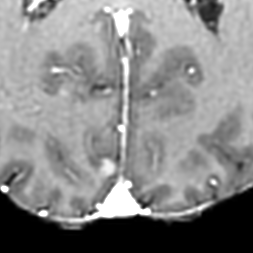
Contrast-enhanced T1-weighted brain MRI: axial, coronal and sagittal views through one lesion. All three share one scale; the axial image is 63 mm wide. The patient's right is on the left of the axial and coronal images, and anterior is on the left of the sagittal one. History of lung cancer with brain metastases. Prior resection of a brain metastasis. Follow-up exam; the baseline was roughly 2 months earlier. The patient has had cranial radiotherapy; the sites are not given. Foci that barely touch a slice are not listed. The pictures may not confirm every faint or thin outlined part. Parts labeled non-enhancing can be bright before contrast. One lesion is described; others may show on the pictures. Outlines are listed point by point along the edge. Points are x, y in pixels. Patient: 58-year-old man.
Axial: 6 × 5 mm, outline 102,159 113,159 117,163 116,174 108,179 100,177.
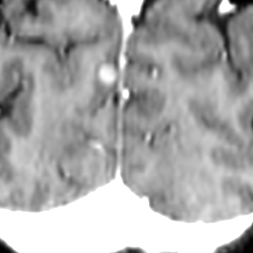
Coronal: 6 × 5 mm, outline 106,63 113,64 117,70 117,80 111,84 100,82 100,65.
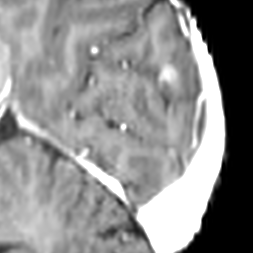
Sagittal: 6 × 5 mm, outline 165,63 172,64 179,73 178,83 168,84 159,79 159,65.
Findings: There is an enhancing lesion in the paramedian occipital region. Overall size: 6 × 5 mm axially, 5 mm craniocaudally; volume 0.07 mL.